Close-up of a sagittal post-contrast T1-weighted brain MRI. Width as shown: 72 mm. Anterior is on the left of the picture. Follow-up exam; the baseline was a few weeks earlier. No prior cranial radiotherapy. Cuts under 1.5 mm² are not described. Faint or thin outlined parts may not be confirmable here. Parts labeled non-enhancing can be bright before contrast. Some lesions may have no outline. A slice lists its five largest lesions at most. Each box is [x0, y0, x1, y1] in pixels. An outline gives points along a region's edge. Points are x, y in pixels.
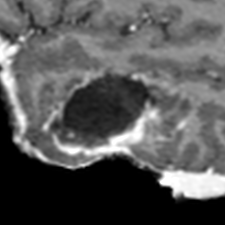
{"cavity": "in the left temporal lobe, 46 × 24 mm; outline 105,72 141,78 167,94 189,99 191,109 178,119 168,138 155,138 149,131 152,122 162,118 148,101 135,125 105,144 87,149 59,142 50,125 62,113 65,99 75,87", "lesion 1": "enhancing tissue at the cavity margin in the left temporal lobe, 50 × 24 mm in six parts; largest parts at outline 148,100 153,107 160,110 162,121 153,123 149,128 154,133 153,141 141,143 130,153 105,153 85,157 82,154 61,153 54,146 54,133 61,142 84,144 89,149 103,146 109,137 125,131 135,123 146,110 and outline 136,74 144,74 152,80 163,83 173,83 177,87 183,85 195,102 191,104 188,100 180,100 176,95 165,94 159,87 145,83 136,78 and outline 192,109 195,114 191,122 183,130 174,131 177,119", "lesion 2": "enhancement along the surgical cavity in the left cerebral hemisphere, 4 mm; box [83, 73, 92, 84]"}